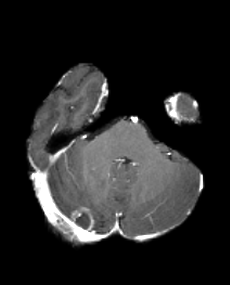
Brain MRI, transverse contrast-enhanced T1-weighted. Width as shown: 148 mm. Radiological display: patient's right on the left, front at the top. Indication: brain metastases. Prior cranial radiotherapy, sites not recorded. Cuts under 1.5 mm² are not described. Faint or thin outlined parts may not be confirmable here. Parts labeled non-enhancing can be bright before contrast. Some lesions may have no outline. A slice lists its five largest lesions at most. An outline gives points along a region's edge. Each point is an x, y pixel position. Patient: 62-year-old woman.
{"lesion 1": "ring-enhancing lesion in the right cerebellar hemisphere, 18 × 15 mm, rim-enhancing; outline 77,207 88,207 93,214 94,228 90,232 80,231 70,222 70,214"}